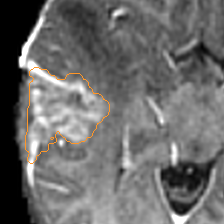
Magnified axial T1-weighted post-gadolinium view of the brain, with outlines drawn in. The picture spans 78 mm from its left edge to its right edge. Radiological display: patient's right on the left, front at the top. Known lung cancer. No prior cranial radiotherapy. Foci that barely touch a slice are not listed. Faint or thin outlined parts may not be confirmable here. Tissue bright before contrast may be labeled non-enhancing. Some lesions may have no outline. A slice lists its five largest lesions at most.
Orange: surgical cavity.
- Postoperative cavity in the right cerebral hemisphere, 35 × 31 mm.